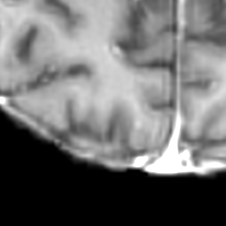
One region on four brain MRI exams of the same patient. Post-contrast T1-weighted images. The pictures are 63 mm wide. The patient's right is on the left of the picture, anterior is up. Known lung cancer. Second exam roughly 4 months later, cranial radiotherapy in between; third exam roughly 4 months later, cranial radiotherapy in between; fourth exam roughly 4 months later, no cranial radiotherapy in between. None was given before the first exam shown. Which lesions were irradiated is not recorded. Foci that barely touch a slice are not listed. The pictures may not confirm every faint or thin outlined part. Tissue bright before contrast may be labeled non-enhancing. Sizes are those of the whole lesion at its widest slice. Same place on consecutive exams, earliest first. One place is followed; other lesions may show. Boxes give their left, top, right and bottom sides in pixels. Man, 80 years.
First exam: 2 mm, 0.01 mL, faint, box left=134, top=122, right=140, bottom=129.
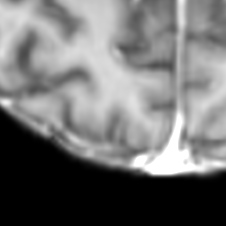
Second exam: no lesion outlined at this place.
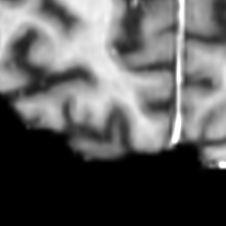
Third exam: no lesion outlined at this place.
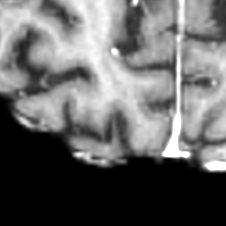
Fourth exam: no lesion outlined at this place.
A lesion in the right parieto-occipital region is followed. On the second exam, it is no longer outlined (previously 2 mm). On the third exam, it still has no outline. On the fourth exam, it still has no outline.